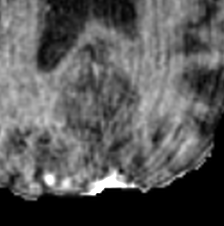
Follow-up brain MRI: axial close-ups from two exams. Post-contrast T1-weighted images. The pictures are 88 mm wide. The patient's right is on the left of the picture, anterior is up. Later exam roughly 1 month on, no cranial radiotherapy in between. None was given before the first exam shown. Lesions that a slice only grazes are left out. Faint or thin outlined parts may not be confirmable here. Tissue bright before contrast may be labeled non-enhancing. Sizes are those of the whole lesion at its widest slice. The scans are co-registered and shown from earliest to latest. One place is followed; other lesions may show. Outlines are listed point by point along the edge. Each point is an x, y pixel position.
First exam: no lesion outlined at this place.
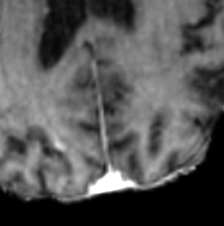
Second exam: 9 × 4 mm, 0.09 mL, outline (52, 136) (60, 136) (61, 137) (61, 140) (68, 148) (68, 151) (67, 152) (61, 152) (61, 151) (52, 143) (51, 141) (51, 137).
- The images follow a lesion in the right parietal lobe.
- On the second exam, it has newly appeared (9 mm).